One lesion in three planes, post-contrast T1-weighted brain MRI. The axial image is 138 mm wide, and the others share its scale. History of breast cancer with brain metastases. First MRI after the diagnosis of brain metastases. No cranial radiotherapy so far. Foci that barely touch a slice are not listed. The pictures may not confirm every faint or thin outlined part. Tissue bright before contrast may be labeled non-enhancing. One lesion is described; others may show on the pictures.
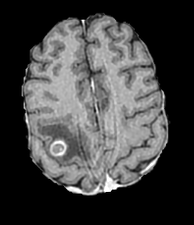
Axial: 15 × 14 mm.
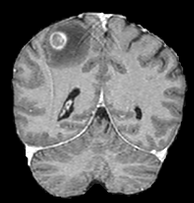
Coronal: 15 × 14 mm.
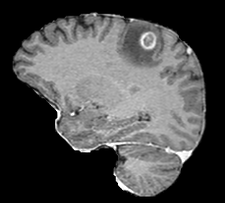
Sagittal: 15 × 14 mm.
- There is an enhancing lesion in the right frontoparietal region.
- It measures 15 × 14 mm in the axial plane and 13 mm in total height, with a volume of 1.4 mL.
- The non-enhancing core makes up 19% of its volume.